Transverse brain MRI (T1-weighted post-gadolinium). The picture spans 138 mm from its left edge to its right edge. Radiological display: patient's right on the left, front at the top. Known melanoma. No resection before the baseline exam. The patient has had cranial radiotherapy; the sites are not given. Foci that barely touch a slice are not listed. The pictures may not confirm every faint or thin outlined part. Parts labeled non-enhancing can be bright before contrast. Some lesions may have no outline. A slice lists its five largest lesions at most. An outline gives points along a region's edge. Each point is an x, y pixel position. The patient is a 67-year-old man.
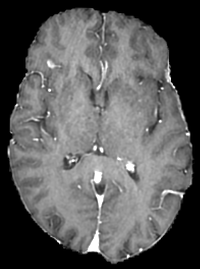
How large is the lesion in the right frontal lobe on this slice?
About 8 × 7 mm.
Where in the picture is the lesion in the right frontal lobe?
Outline 48,59 52,59 56,63 56,67 52,70 50,68 47,68 46,60.
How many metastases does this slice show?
One: 8 × 7 mm in the right frontal lobe.